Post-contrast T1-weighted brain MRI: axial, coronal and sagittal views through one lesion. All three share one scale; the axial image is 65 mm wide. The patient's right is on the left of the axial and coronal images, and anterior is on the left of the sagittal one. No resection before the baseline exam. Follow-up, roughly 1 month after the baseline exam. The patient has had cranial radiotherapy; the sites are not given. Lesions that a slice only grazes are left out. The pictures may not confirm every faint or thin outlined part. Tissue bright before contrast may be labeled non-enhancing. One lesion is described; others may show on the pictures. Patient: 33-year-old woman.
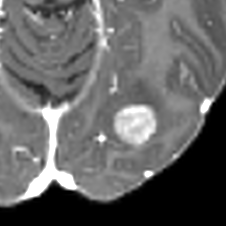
Axial: 13 × 12 mm.
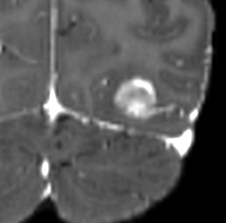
Coronal: 13 × 13 mm.
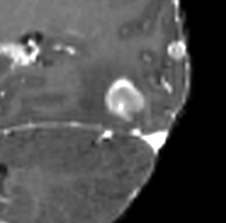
Sagittal: 13 × 12 mm.
Findings: There is a metastatic lesion near the tentorium on the left. Overall size: 13 × 12 mm axially, 13 mm craniocaudally; volume 0.89 mL.